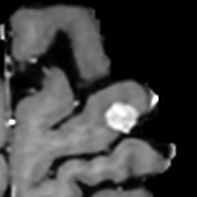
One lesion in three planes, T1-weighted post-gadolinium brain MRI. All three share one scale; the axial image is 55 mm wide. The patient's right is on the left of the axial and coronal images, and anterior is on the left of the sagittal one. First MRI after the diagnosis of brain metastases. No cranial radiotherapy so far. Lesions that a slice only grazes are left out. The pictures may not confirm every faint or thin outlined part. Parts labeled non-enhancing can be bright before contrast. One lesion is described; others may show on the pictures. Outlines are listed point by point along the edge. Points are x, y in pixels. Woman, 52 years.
Axial: 10 × 10 mm, outline 114,100 132,103 138,111 138,120 127,133 110,130 105,124 105,109.
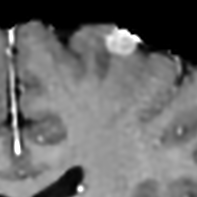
Coronal: 10 × 8 mm, outline 115,28 126,29 135,36 138,46 132,55 112,55 105,48 105,38.
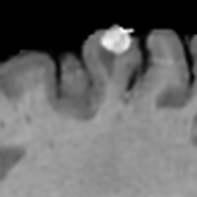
Sagittal: 9 × 8 mm, outline 114,26 132,32 131,50 122,56 99,46 100,34.
Findings: The images show an enhancing nodule in the left frontoparietal region. It measures 10 × 10 mm in the axial plane and 8 mm in total height, with a volume of 0.33 mL.